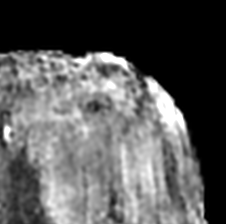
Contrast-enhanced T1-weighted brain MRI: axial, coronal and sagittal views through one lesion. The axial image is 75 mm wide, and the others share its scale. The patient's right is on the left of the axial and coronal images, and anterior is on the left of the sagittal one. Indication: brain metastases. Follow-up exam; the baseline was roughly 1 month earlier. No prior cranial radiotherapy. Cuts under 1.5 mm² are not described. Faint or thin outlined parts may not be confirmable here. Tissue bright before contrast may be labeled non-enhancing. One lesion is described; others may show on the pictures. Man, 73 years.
Axial: 11 × 10 mm.
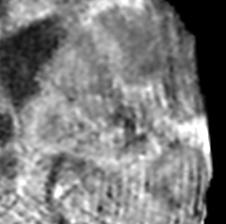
Coronal: 9 × 5 mm.
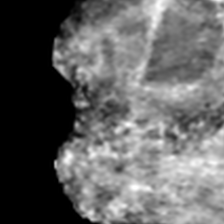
Sagittal: 11 mm long and up to 4 mm thick.
- The images show enhancing tissue at the cavity margin in the left fronto-insular region.
- It extends over 11 mm in the axial plane and 4 mm in height; volume 0.17 mL.